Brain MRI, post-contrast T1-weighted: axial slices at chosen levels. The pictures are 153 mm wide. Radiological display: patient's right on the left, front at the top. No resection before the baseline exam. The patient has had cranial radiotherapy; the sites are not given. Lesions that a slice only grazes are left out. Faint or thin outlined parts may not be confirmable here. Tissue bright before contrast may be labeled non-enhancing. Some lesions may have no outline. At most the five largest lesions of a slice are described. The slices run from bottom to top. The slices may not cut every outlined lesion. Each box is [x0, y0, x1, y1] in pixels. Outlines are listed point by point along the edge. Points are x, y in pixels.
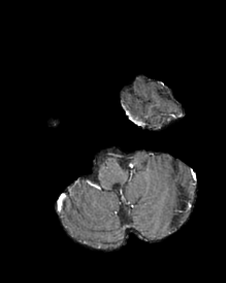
Slice 1: No metastasis is outlined at this level.
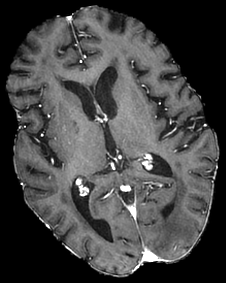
Slice 2: No metastasis is outlined at this level.
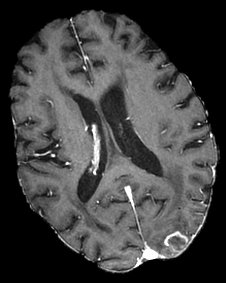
Slice 3: Centrally non-enhancing metastasis in the left occipital lobe, 18 × 16 mm.
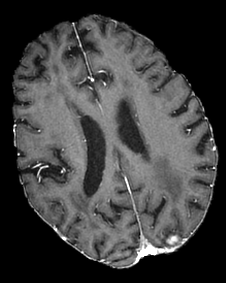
Slice 4: Metastasis in the left occipital lobe, 10 × 7 mm.
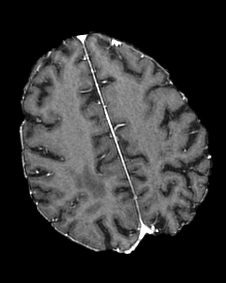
Slice 5: No metastasis is outlined at this level.
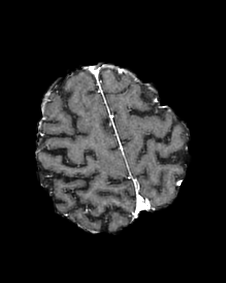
Slice 6: No metastasis recorded here.
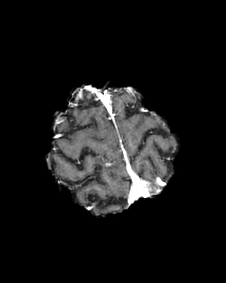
Slice 7: Metastasis in the right frontoparietal region, 9 × 5 mm.
- Two metastases are outlined on this exam, with a total volume of 2.3 mL.
- The largest by volume lies in the left occipital lobe and measures 18 × 16 mm.